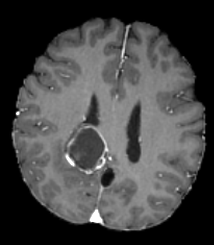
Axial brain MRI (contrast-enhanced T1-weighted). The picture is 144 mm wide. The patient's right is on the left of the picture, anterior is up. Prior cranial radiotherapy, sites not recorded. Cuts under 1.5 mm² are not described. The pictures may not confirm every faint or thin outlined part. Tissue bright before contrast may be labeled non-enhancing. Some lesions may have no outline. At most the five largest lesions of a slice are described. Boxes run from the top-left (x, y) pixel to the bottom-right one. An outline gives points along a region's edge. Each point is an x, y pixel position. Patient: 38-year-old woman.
Findings: A resection cavity of 29 × 24 mm lies in the right cerebral hemisphere. Position: box (70, 128) to (104, 170). There is enhancing tissue at the cavity margin in the right cerebral hemisphere, measuring 34 mm long and up to 4 mm thick. Location in the picture: outline 86,125 101,130 108,146 104,167 90,175 80,173 66,160 68,141 77,129, except outline 91,128 104,143 99,157 102,163 99,162 93,170 82,170 71,160 70,146 82,130.
Impression: Enhancement along the surgical cavity in the right cerebral hemisphere.